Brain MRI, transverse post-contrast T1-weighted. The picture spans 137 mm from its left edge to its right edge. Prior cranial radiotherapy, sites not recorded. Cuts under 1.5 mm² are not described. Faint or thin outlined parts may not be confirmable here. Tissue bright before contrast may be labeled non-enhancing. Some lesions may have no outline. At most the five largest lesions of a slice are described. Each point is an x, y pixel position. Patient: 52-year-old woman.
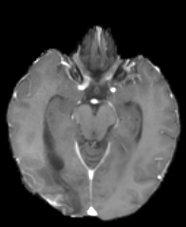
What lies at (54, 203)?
Over the right occipital region there is enhancing tissue at the cavity margin, 11 × 5 mm.
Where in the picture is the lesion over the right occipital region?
(54, 203).
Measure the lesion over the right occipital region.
About 11 × 5 mm.